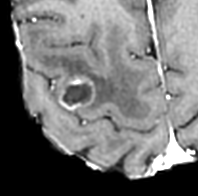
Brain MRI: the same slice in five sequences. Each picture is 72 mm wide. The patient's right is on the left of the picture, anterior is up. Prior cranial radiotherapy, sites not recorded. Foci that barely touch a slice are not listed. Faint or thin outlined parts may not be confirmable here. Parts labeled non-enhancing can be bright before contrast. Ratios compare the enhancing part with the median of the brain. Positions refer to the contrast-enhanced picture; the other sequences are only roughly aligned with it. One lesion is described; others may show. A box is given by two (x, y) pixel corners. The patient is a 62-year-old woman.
T1-weighted post-gadolinium image.
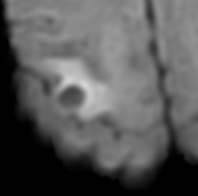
Diffusion-weighted image.
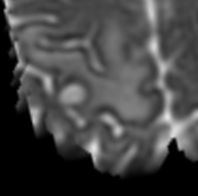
ADC map.
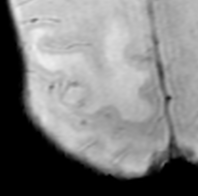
Susceptibility-weighted image.
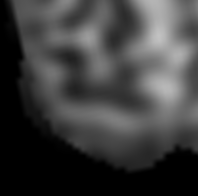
Arterial spin labeling perfusion image.
- In the right frontoparietal region there is a centrally non-enhancing metastasis, 16 × 13 mm. It enhances as a rim around a non-enhancing center. Position: box (57, 76)-(96, 113).
- The ADC of the enhancing part is about 1.1 times that of brain.
- There is no marked susceptibility signal loss in it.
- The ASL signal of the enhancing part is about 0.6 times that of brain.